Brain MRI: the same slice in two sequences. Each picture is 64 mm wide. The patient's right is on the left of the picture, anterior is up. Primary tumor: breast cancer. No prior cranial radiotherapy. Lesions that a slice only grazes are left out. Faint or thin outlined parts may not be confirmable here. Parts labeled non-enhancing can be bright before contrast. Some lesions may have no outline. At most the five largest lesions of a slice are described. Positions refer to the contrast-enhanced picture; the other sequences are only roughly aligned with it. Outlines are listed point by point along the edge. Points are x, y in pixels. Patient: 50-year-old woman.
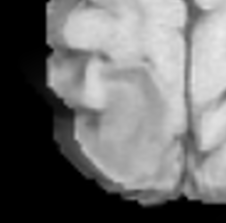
Pre-contrast T1-weighted image.
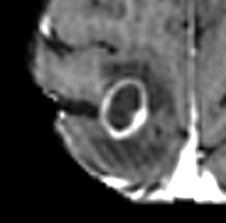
Post-contrast T1-weighted image.
A centrally non-enhancing metastasis in the right frontoparietal region measures 19 × 15 mm. A rim of enhancement surrounds a non-enhancing core. Location in the picture: outline 124,76 142,81 150,92 150,117 135,135 114,140 98,124 98,102.